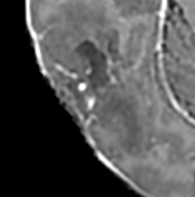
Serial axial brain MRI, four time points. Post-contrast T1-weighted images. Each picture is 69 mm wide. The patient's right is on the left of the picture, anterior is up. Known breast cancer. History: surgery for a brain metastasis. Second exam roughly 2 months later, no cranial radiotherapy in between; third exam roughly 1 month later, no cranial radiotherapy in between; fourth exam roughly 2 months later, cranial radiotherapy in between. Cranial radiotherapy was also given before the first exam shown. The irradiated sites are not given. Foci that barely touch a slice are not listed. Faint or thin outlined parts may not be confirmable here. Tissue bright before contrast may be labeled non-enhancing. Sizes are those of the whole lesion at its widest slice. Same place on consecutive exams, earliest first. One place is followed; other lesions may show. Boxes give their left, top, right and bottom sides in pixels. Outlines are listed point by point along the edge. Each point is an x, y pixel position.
First exam: 18 × 6 mm, 0.20 mL in two parts, outline (111, 57) (112, 67) (110, 71) (115, 76) (118, 84) (110, 84) (109, 76) (105, 72) (107, 64) (106, 61).
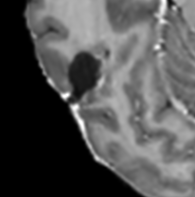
Second exam: 19 × 6 mm, 0.27 mL in three parts, parts at box left=74, top=105, right=80, bottom=113 and box left=95, top=75, right=107, bottom=90.
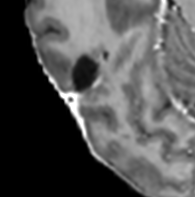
Third exam: 20 × 7 mm, 0.28 mL in two parts, parts at box left=72, top=93, right=84, bottom=104 and box left=92, top=76, right=102, bottom=90.
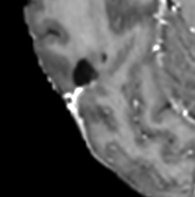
Fourth exam: 12 × 7 mm, 0.21 mL, outline (91, 82) (95, 82) (96, 85) (94, 86) (91, 90) (84, 90) (82, 92) (81, 95) (79, 96) (73, 96) (72, 95) (73, 91) (76, 88) (80, 88) (82, 86) (87, 86).
{"lesion": "enhancement along the surgical cavity in the right temporal lobe", "second exam": "has a volume of 0.27 mL, previously 0.20 mL", "third exam": "has a volume of 0.28 mL, previously 0.27 mL", "fourth exam": "has a volume of 0.21 mL, previously 0.28 mL"}